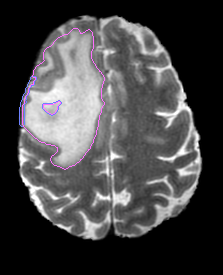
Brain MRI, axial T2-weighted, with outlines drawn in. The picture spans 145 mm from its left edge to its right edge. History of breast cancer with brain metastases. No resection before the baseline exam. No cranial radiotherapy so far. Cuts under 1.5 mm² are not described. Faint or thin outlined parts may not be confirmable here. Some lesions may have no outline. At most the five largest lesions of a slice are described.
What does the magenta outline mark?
Edema, covering 31.6 cm² of this slice.
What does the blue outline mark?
There is a lesion in the right frontal lobe, measuring 33 × 25 mm in two parts.